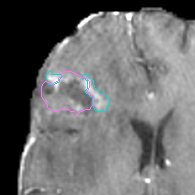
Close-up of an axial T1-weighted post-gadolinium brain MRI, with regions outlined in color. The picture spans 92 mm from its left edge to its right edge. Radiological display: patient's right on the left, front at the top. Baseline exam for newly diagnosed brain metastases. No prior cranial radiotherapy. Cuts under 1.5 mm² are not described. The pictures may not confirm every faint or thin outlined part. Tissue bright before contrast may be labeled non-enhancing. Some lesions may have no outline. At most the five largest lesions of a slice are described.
Cyan: tumor; magenta: surgical cavity.
Findings: Postoperative cavity in the right frontal lobe, 26 × 20 mm. Enhancement along the surgical cavity, 8 × 6 mm, lies in the right frontal lobe. There is enhancing tissue at the cavity margin in the right cerebral hemisphere, measuring 20 mm long and up to 7 mm thick.